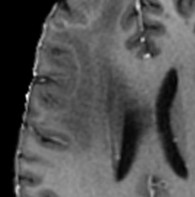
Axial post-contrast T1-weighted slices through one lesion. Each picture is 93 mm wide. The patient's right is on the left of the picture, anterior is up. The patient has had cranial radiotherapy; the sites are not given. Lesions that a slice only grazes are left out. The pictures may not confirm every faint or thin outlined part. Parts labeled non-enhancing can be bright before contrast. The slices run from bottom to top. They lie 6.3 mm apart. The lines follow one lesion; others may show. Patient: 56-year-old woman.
Slice 1: the lesion has no outline here.
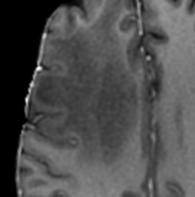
Slice 2: 26 × 4 mm.
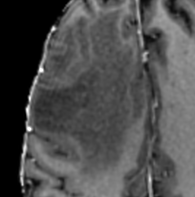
Slice 3: 32 × 4 mm.
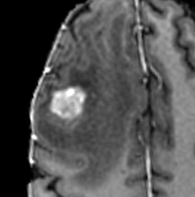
Slice 4: 32 × 27 mm in two parts.
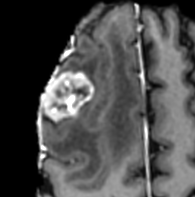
Slice 5: 39 × 23 mm, with a non-enhancing core.
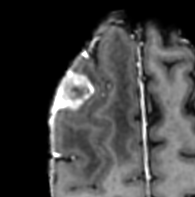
Slice 6: 40 × 18 mm, with a non-enhancing core.
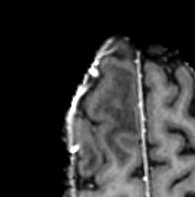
Slice 7: 32 × 8 mm.
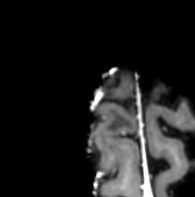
Slice 8: the lesion has no outline here.
Findings: There is an enhancing metastasis in the right frontal lobe. It measures 40 × 18 mm in the axial plane and 39 mm in total height, with a volume of 7.5 mL. About 18% of the lesion does not enhance.